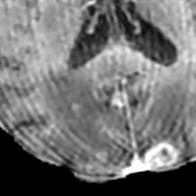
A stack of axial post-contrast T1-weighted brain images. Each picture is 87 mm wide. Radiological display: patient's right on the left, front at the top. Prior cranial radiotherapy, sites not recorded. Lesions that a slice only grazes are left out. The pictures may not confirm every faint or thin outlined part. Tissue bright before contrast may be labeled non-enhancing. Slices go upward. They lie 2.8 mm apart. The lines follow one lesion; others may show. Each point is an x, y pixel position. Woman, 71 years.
Slice 1: the lesion has no outline here.
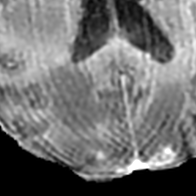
Slice 2: 6 × 5 mm, (101, 131).
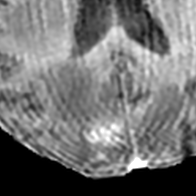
Slice 3: 19 × 14 mm, (100, 134).
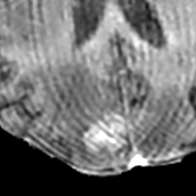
Slice 4: 22 × 17 mm, (108, 132).
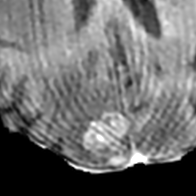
Slice 5: 24 × 21 mm, (106, 132).
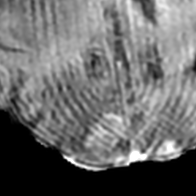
Slice 6: 22 × 15 mm, with a non-enhancing core, (104, 134).
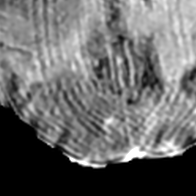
Slice 7: 12 × 9 mm, (110, 124).
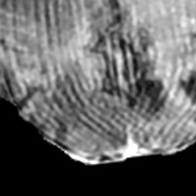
Slice 8: the lesion has no outline here.
There is an enhancing mass in the right parietal lobe. It measures 24 × 21 mm in the axial plane and 17 mm in total height, with a volume of 2.7 mL. About 5% of the lesion does not enhance.